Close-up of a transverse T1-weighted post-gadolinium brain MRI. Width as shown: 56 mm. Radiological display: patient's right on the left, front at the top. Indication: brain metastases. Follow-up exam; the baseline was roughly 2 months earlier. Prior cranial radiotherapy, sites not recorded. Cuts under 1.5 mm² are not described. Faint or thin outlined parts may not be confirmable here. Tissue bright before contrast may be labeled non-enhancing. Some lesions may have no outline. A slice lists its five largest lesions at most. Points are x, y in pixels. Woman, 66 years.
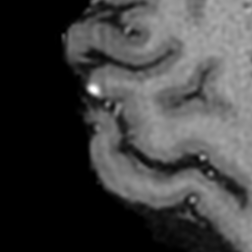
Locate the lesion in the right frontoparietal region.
(92, 89).
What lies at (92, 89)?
An enhancing lesion in the right frontoparietal region measures 4 mm.
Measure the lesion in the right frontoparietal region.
About 4 mm.